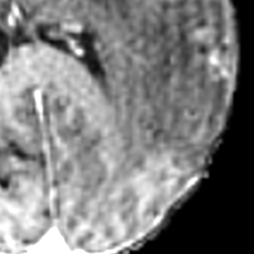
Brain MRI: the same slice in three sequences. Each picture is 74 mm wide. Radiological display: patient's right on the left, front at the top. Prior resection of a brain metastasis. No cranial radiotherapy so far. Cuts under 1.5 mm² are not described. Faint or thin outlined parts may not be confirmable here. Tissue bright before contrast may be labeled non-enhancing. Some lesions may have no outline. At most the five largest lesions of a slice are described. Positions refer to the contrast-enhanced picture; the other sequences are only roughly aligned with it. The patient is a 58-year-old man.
Contrast-enhanced T1-weighted image.
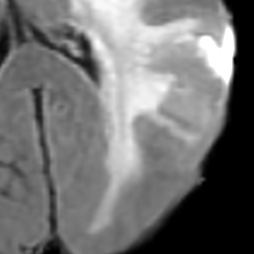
T2 FLAIR image.
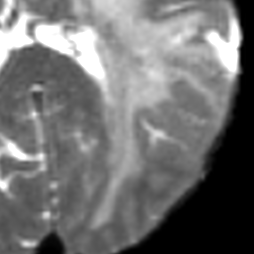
T2-weighted image.
{"cavity": "in the left temporal lobe, 16 × 7 mm, edema 72 × 56 mm", "lesion 1": "enhancing tissue at the cavity margin in the left temporal lobe, 10 × 5 mm, within the edema around the cavity"}